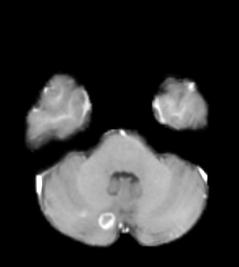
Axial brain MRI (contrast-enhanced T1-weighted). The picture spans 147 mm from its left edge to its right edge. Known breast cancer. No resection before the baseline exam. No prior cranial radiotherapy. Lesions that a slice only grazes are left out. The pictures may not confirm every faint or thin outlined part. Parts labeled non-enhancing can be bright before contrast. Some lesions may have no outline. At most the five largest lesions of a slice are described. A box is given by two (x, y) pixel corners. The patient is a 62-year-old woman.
{"lesion 1": "faint lesion in the right cerebellar hemisphere, 3 mm; box (83, 213)-(85, 217)", "lesion 2": "metastasis in the right cerebellar hemisphere, 12 × 12 mm, non-enhancing center; box (99, 212)-(117, 230)", "lesion 3": "lesion in the left cerebellar hemisphere, 3 mm, faint; box (170, 233)-(174, 236)"}